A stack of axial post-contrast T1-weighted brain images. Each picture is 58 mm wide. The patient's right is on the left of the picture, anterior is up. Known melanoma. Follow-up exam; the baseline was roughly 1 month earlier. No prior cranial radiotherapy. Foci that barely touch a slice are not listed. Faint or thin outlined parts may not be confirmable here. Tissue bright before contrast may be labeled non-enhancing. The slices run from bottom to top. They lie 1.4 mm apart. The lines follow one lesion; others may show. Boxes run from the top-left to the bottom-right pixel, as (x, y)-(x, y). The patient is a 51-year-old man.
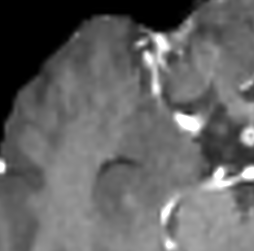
Slice 1: the lesion has no outline here.
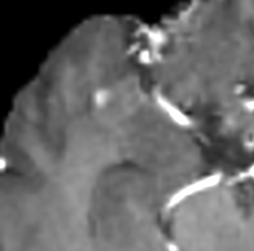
Slice 2: 4 mm, box (91, 90)-(106, 106).
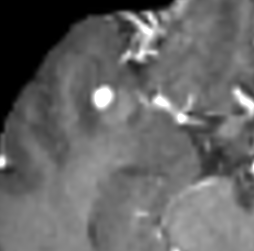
Slice 3: 7 × 5 mm, box (90, 84)-(112, 112).
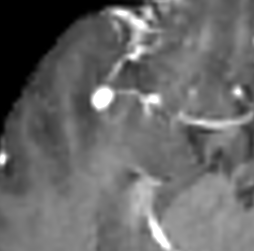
Slice 4: 7 × 5 mm, box (90, 84)-(112, 114).
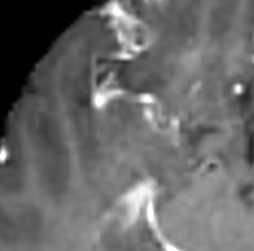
Slice 5: 6 × 6 mm, with a non-enhancing core, box (90, 90)-(112, 115).
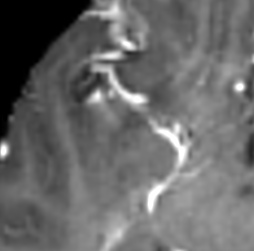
Slice 6: 4 mm, with a non-enhancing core, box (92, 103)-(109, 115).
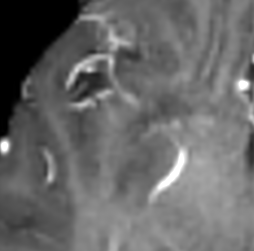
Slice 7: 3 mm, faint, box (98, 104)-(109, 115).
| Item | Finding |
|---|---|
| Lesion | enhancing metastasis in the right temporo-insular region |
| Size | 7 × 5 mm axial, 8 mm high, 0.14 mL |